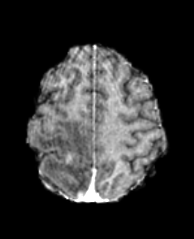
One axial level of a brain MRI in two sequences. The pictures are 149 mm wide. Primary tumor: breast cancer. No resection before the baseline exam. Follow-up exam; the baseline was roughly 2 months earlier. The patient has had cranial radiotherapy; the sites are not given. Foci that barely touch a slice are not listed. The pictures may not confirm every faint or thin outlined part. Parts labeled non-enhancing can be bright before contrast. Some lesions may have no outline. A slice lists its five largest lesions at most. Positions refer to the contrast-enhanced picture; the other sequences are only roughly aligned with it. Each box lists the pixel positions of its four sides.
T1-weighted post-gadolinium image.
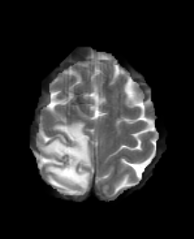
T2-weighted image.
Findings: Two lesions are outlined on this slice. A metastatic lesion in the right frontoparietal region measures 10 × 6 mm. Bright T2/FLAIR signal (edema or treatment change) of 57 × 42 mm surrounds it. Location in the picture: box left=65, top=152, right=74, bottom=164. There is a metastasis in the right parieto-occipital region, measuring 8 × 7 mm. It shares the same area of edema. Location in the picture: box left=77, top=190, right=85, bottom=198.
Impression: Multiple brain metastases.